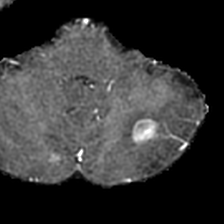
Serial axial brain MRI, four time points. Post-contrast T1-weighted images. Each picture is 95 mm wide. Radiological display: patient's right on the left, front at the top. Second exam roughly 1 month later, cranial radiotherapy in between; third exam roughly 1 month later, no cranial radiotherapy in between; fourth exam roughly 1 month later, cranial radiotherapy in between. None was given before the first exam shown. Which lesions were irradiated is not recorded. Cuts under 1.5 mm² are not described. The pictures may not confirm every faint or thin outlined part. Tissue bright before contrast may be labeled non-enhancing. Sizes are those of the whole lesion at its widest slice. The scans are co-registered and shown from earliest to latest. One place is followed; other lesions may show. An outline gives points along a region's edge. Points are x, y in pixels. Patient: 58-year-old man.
First exam: 12 × 10 mm, 0.61 mL, outline 139,119 152,119 157,124 157,136 151,141 134,142 132,140 134,124.
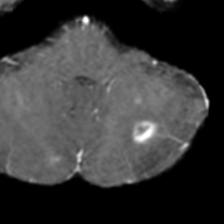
Second exam: 12 × 11 mm, 0.59 mL, outline 139,121 149,121 157,124 157,134 149,142 137,145 132,140 132,131 134,124.
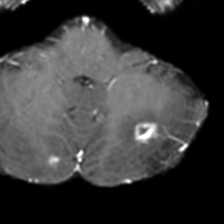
Third exam: 13 × 9 mm, 0.45 mL, outline 136,124 157,124 157,139 152,139 148,144 135,145 134,126.
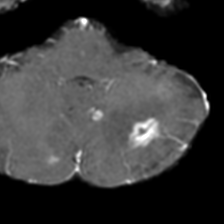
Fourth exam: 17 × 11 mm, 0.78 mL, outline 150,117 159,120 161,125 160,136 148,146 134,149 130,143 132,126.
- Target: a lesion in the left cerebellar hemisphere.
- On the second exam, it is about the same size (12 and 12 mm).
- On the third exam, it measures 13 mm against 12 mm before (volume 0.59 to 0.45 mL).
- On the fourth exam, it increased from 13 to 17 mm (volume 0.45 to 0.78 mL).